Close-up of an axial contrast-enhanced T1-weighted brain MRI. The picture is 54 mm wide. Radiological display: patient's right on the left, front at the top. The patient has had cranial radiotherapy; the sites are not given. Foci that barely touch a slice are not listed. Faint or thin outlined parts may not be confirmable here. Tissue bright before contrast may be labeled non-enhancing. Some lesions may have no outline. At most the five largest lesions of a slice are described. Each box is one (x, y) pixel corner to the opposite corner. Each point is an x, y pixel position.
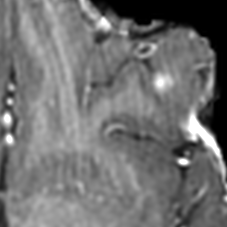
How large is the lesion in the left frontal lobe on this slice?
About 6 × 5 mm.
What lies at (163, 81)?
In the left frontal lobe there is an enhancing nodule, 6 × 5 mm.
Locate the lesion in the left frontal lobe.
Box (152, 72) to (175, 93).